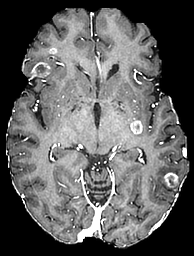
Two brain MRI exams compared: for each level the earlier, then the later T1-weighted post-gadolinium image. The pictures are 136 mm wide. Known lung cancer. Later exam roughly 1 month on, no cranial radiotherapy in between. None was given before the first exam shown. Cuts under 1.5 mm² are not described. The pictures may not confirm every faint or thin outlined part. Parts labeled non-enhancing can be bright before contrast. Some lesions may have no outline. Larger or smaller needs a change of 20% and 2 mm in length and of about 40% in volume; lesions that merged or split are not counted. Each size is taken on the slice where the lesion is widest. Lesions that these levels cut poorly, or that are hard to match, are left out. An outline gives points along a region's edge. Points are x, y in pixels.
Level 1, earlier: lesion in the left temporal lobe, 16 mm, outline 169,171 176,173 179,177 178,183 172,188 168,188 163,179; lesion in the right frontal lobe, 16 mm, outline 39,62 47,63 52,67 50,71 50,74 47,77 36,77 34,75 34,76 30,74 33,67; lesion in the left cerebral hemisphere, 11 mm, outline 133,121 140,121 144,125 144,130 141,134 134,134 131,131 131,122; lesion in the right frontal lobe, 7 mm, outline 52,47 56,47 58,50 57,54 49,54 49,50.
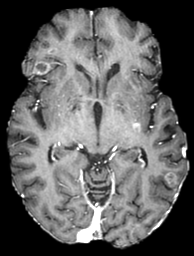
Level 1, later: the lesion in the left temporal lobe shows no clear change in size (15 mm, previously 16 mm), outline 167,172 174,172 177,175 177,183 172,187 167,186 163,177; the lesion in the right frontal lobe measures 14 mm against 16 mm before (volume 1.0 to 0.72 mL), outline 36,61 47,61 50,70 42,76 32,73; the lesion in the left cerebral hemisphere measures 9 mm, previously 11 mm (volume 0.63 to 0.31 mL), outline 132,123 140,123 141,130 139,132 134,131 132,128; the lesion in the right frontal lobe measures 8 mm, previously 7 mm (volume 0.12 to 0.10 mL), outline 52,47 58,49 57,53 48,54 47,51.
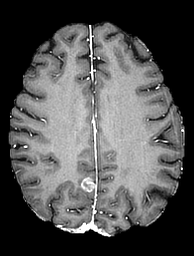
Level 2, earlier: lesion in the right parietal lobe, 12 mm, outline 85,177 90,177 95,184 92,192 85,192 81,189 82,180.
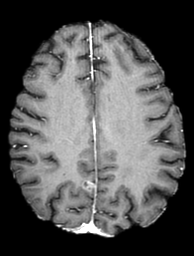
Level 2, later: the lesion in the right parietal lobe measures 10 mm, previously 12 mm (volume 0.57 to 0.34 mL), outline 84,180 90,180 95,184 95,187 91,192 83,189 83,181.
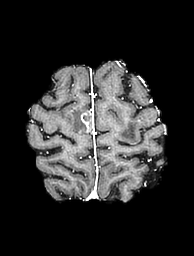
Level 3, earlier: lesion in the right frontoparietal region, 16 mm, outline 83,112 90,112 92,114 93,123 91,124 92,125 91,129 87,129 82,123 81,115.
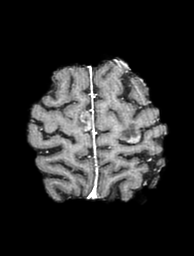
Level 3, later: the lesion in the right frontoparietal region measures 13 mm, previously 16 mm (volume 1.1 to 0.77 mL), outline 87,111 91,113 92,119 90,128 81,121 81,113.
Among the lesions described: one stable.